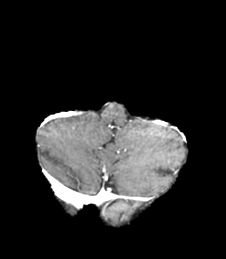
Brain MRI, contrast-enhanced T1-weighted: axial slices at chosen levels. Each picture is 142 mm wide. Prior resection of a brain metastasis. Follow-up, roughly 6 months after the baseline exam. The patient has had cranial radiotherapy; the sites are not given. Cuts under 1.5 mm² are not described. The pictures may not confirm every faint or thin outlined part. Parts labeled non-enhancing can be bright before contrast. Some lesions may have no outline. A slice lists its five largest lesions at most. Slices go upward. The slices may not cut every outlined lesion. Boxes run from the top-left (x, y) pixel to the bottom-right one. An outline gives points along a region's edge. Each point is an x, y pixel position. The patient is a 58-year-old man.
Slice 1: No lesion marked on this slice.
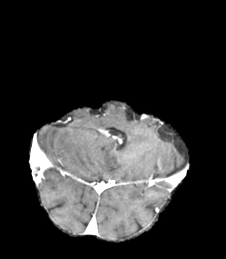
Slice 2: No metastasis recorded here.
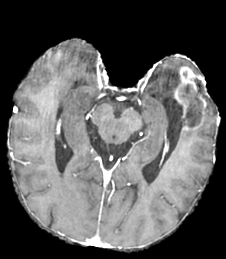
Slice 3: Enhancing tissue at the cavity margin in the left temporal lobe, 42 mm long and up to 15 mm thick, (194, 105); surgical cavity in the left temporal lobe, 9 × 5 mm; (200, 86).
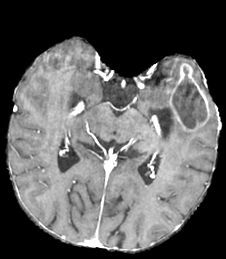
Slice 4: Enhancing tissue at the cavity margin in the left temporal lobe, 46 × 26 mm, (189, 104).
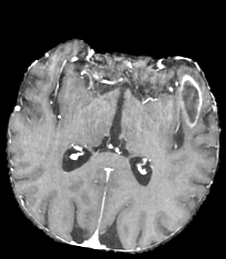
Slice 5: Enhancing tissue at the cavity margin in the left temporal lobe, 35 × 17 mm, (190, 96).
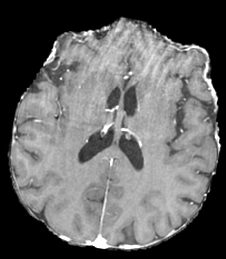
Slice 6: Enhancing metastasis in the right parietal lobe, 6 × 3 mm, (13, 139).
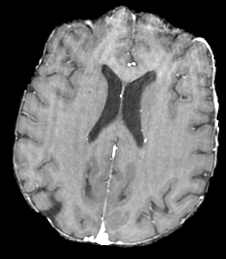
Slice 7: Poorly enhancing lesion in the right parietal lobe, 5 mm, (16, 167).
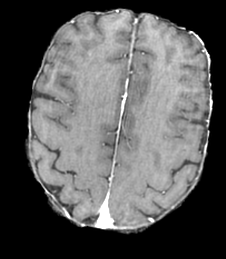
Slice 8: No lesion marked on this slice.
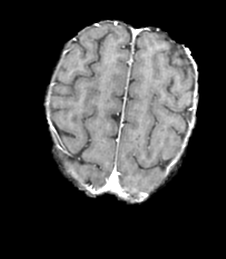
Slice 9: No metastasis is outlined at this level.
The exam shows two outlined metastases, 0.04 mL in all. The largest by volume lies in the right parietal lobe and measures 6 × 3 mm. Surgical cavity in the left temporal lobe, 13 × 5 mm, with 12 mL of enhancing tissue at its margin.